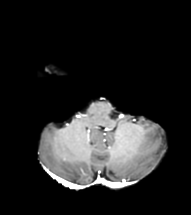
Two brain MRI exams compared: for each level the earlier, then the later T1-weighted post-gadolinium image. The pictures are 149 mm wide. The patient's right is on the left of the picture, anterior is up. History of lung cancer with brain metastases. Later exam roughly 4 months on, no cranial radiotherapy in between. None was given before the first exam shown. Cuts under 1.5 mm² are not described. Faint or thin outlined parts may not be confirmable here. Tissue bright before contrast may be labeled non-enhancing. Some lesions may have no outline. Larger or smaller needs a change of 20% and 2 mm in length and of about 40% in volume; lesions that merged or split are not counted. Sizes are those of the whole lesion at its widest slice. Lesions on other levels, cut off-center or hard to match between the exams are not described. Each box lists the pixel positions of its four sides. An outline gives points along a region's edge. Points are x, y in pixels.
Level 1, earlier: lesion in the right cerebellar hemisphere, 3 mm, faint, box left=63, top=158, right=67, bottom=161.
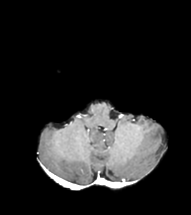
Level 1, later: the lesion in the right cerebellar hemisphere is not outlined any more (3 mm before).
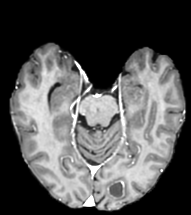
Level 2, earlier: lesion in the left occipital lobe, 16 mm, faint.
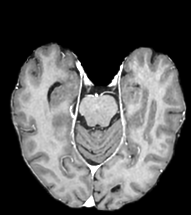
Level 2, later: the lesion in the left occipital lobe has shrunk from 16 to 12 mm (volume 1.3 to 0.39 mL).
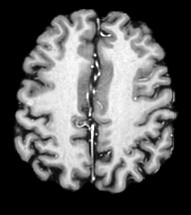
Level 3, earlier: lesion in the right frontal lobe, 7 mm, outline (28, 101) (33, 101) (33, 105) (27, 105) (26, 102).
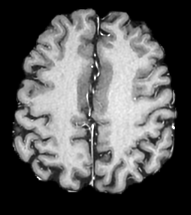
Level 3, later: the lesion in the right frontal lobe is smaller: 2 mm, previously 7 mm (volume 0.05 to 0.002 mL), box left=27, top=102, right=29, bottom=104.
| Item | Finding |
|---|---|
| Changes | two smaller, one no longer outlined |